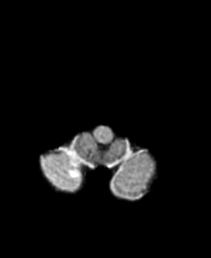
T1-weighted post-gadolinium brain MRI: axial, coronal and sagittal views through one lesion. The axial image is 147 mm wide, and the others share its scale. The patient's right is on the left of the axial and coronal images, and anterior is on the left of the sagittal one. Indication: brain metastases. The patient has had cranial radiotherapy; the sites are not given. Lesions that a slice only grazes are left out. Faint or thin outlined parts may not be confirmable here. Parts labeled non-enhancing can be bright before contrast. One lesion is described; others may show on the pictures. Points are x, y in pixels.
Axial: 30 mm from end to end in two parts, parts at (75, 158) and (73, 173).
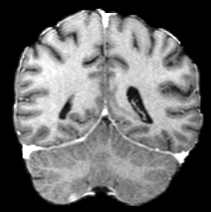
Coronal: 20 mm long and up to 5 mm thick, (73, 197).
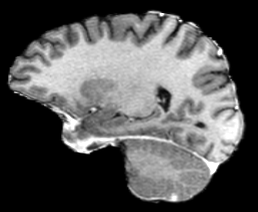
Sagittal: 37 mm from end to end in two parts, parts at (136, 194) and (173, 198).
The images show a plaque-like enhancing deposit over the right cerebellar hemisphere. It extends over 30 mm in the axial plane and 16 mm in height; volume 0.84 mL.